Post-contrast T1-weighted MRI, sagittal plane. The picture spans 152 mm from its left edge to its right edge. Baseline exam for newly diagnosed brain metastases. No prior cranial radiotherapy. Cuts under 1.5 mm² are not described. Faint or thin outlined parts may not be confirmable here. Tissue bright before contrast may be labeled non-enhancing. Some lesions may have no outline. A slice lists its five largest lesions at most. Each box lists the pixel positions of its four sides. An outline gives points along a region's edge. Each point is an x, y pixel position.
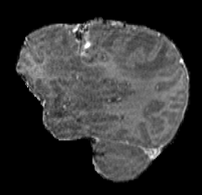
Findings: There is a surgical cavity in the right frontal lobe, 32 × 16 mm on this slice. Position: box left=69, top=19, right=88, bottom=61. There is enhancing tissue at the cavity margin in the right frontal lobe, measuring 10 × 4 mm in two parts. Location in the picture: parts at box left=68, top=31, right=71, bottom=35 and box left=72, top=25, right=78, bottom=33. Enhancement along the surgical cavity in the right frontal lobe measures 25 × 6 mm in three parts. Position: parts at outline (88, 40) (91, 42) (93, 42) (93, 44) (91, 46) (91, 47) (90, 47) (88, 49) (87, 51) (87, 57) (85, 56) (85, 52) (86, 51) (86, 48) (88, 46) and box left=87, top=24, right=90, bottom=26 and box left=87, top=31, right=90, bottom=38.
Impression: Enhancing tissue at the cavity margin in the right frontal lobe.